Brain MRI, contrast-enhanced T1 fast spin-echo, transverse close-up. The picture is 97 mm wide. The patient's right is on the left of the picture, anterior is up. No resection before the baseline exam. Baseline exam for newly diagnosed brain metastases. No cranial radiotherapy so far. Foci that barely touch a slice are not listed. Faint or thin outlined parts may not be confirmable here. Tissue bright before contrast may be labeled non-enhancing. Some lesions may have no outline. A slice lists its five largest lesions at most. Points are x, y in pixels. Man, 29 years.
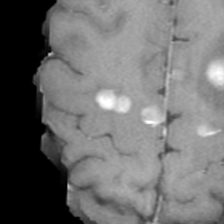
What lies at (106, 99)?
There is an enhancing metastasis in the right frontal lobe, measuring 16 × 9 mm.